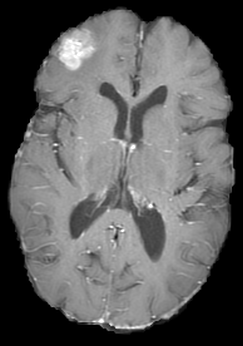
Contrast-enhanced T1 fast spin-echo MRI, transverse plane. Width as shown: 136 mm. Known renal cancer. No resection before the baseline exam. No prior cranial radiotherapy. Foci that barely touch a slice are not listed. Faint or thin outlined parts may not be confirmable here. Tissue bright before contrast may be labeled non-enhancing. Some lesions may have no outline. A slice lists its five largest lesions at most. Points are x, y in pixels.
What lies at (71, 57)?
There is a metastatic lesion in the right frontal lobe, measuring 22 × 20 mm in two parts. It has a part labeled non-enhancing.
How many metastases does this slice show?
One: 22 × 20 mm in two parts in the right frontal lobe.